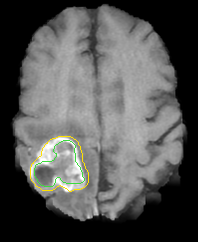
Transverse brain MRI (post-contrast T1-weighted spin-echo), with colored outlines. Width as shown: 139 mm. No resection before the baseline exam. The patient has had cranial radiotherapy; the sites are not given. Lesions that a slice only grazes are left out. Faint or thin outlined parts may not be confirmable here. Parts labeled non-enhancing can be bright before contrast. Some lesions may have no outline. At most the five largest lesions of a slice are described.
Yellow: tumor; green: non-enhancing core.
In the right frontoparietal region there is a centrally non-enhancing metastasis, 42 × 40 mm. It enhances as a rim around a non-enhancing center.